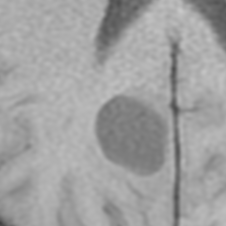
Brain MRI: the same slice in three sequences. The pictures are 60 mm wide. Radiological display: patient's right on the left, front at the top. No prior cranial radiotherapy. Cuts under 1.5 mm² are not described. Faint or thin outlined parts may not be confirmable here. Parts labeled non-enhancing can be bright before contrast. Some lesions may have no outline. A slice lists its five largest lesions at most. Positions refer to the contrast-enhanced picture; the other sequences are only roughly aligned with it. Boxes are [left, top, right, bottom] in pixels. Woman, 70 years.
Pre-contrast T1-weighted image.
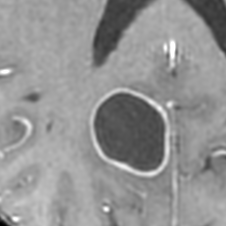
T1-weighted post-gadolinium image.
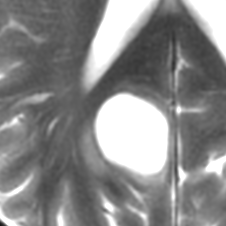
T2-weighted image.
Findings: There is a ring-enhancing lesion in the right parietal lobe, measuring 28 × 22 mm. It is ring-enhancing. T2/FLAIR-bright signal of 27 × 14 mm, in keeping with edema, is outlined beside it. Position: box [88, 86, 175, 178].
Impression: Ring-enhancing metastasis in the right parietal lobe.